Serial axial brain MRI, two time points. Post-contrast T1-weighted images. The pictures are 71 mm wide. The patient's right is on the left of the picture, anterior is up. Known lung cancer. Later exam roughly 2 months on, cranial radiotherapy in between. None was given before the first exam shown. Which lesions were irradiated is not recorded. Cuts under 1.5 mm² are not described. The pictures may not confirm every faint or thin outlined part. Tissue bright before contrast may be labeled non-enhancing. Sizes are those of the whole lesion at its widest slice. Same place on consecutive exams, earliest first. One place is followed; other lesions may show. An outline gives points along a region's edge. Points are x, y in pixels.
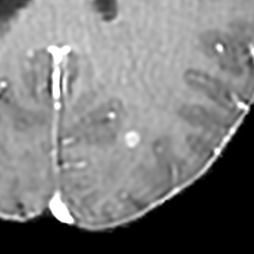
First exam: 6 × 5 mm, 0.06 mL, outline 130,130 140,133 140,141 134,148 125,147 125,133.
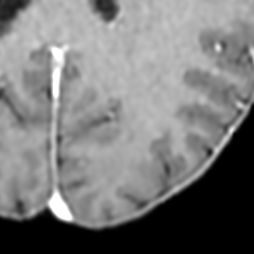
Second exam: no lesion outlined at this place.
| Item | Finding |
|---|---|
| Lesion | metastasis in the left parieto-occipital region |
| Second exam | is not outlined any more (6 mm before) |